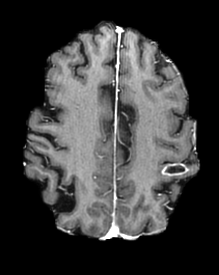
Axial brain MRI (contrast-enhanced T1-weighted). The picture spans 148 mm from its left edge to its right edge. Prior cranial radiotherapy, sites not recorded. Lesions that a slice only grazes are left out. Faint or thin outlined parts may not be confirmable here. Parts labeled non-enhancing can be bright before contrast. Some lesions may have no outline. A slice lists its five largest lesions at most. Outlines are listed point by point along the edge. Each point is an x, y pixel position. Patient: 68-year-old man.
- In the left frontoparietal region there is an enhancing lesion, 18 × 10 mm. It is ring-enhancing. Position: outline 175,162 181,162 182,164 186,164 188,166 189,172 185,175 177,176 175,178 167,178 162,175 162,169 166,164 173,164.